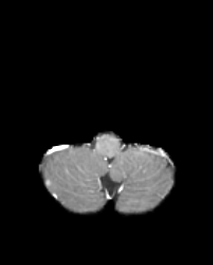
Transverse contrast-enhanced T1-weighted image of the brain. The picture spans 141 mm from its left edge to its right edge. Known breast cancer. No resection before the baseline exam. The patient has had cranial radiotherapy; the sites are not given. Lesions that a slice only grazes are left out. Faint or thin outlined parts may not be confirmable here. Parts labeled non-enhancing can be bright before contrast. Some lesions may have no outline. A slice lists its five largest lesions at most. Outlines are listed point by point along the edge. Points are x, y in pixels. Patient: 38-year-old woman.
There is an enhancing metastasis in the right cerebellar hemisphere, measuring 5 × 4 mm. Position: outline 45,180 50,180 51,186 46,186.